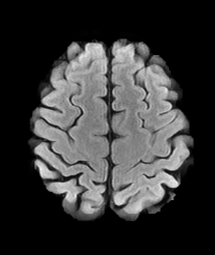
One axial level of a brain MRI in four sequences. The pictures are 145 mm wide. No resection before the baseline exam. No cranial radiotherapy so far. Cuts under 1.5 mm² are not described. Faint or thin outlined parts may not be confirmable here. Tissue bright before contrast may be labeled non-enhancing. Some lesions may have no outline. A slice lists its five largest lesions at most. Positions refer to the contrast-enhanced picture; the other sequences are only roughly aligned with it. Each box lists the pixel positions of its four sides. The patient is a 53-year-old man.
FLAIR image.
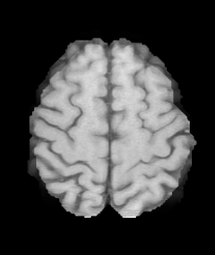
Pre-contrast T1-weighted image.
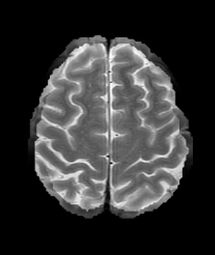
T2-weighted image.
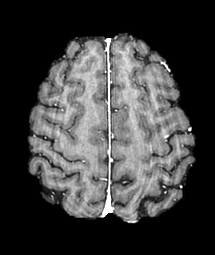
Post-contrast T1-weighted image.
There is an enhancing nodule in the left frontoparietal region, measuring 5 × 3 mm. Position: box left=164, top=134, right=170, bottom=139.